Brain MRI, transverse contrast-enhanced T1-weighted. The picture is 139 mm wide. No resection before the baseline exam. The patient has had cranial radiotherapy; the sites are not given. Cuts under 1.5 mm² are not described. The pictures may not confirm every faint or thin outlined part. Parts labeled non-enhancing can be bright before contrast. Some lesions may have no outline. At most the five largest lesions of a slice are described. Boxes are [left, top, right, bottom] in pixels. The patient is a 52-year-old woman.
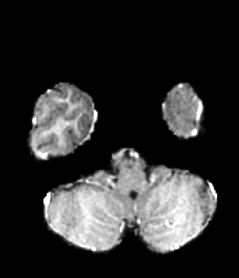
Findings: There is an enhancing lesion at the surface of the left temporal region, measuring 3 mm. Position: box [178, 83, 183, 88].
Impression: Enhancing lesion at the surface of the left temporal region.